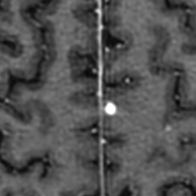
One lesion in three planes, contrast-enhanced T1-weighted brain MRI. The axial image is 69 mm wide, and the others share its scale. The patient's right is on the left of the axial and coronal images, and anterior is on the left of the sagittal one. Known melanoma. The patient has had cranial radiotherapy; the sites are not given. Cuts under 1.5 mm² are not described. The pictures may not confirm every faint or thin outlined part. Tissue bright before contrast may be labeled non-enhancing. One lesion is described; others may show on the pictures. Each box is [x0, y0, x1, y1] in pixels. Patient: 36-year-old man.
Axial: 5 × 5 mm, box [104, 101, 117, 115].
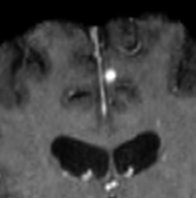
Coronal: 8 × 5 mm, box [105, 67, 117, 91].
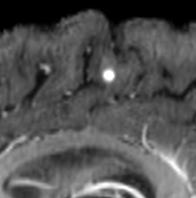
Sagittal: 9 × 6 mm, box [101, 65, 115, 91].
- There is a metastasis in the paramedian frontal region.
- Overall size: 5 × 5 mm axially, 9 mm craniocaudally; volume 0.12 mL.
- The part labeled non-enhancing makes up 63% of its volume.